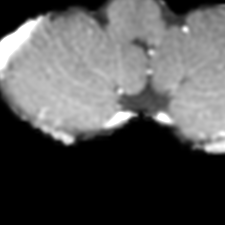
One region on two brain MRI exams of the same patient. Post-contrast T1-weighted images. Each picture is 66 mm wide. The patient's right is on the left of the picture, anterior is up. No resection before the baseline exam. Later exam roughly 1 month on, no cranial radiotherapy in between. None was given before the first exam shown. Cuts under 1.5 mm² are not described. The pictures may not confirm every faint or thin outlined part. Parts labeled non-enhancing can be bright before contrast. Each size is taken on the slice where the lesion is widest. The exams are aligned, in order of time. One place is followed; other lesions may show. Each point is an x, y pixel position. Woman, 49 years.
First exam: no lesion outlined at this place.
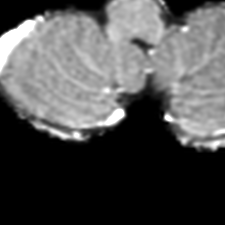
Second exam: 3 mm, 0.009 mL, (105, 91).
A lesion in the right medial cerebellum is followed. On the second exam, it has newly appeared (3 mm).